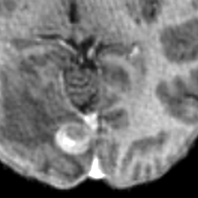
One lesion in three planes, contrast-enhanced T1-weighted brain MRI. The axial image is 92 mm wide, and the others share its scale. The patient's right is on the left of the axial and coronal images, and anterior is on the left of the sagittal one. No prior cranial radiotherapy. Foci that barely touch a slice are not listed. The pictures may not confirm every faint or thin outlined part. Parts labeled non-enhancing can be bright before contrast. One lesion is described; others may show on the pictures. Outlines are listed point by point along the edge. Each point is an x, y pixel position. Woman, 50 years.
Axial: 18 × 18 mm, outline 66,121 83,121 92,130 89,148 82,155 70,156 57,149 57,129.
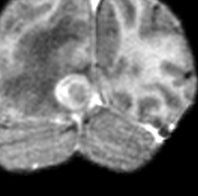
Coronal: 18 × 17 mm, outline 72,73 80,73 92,85 86,107 80,110 60,107 53,90 58,80.
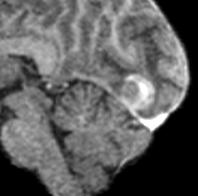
Sagittal: 19 × 16 mm, outline 128,73 138,73 155,85 155,103 148,110 131,108 129,102 122,99 121,88.
The images show an enhancing lesion near the tentorium on the right. Overall size: 18 × 18 mm axially, 17 mm craniocaudally; volume 2.3 mL.